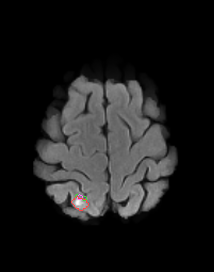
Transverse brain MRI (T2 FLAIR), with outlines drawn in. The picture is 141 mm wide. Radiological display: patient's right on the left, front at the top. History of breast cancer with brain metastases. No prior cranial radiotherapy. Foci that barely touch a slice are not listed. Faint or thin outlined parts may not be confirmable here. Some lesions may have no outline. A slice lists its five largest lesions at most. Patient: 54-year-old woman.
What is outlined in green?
A lesion in the right parietal lobe measures 7 × 3 mm.
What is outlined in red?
FLAIR-bright signal (edema), covering 0.5 cm² of this slice.
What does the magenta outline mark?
The non-enhancing core, 3 mm.